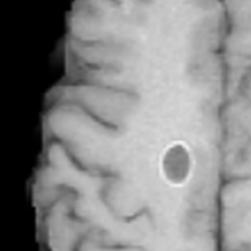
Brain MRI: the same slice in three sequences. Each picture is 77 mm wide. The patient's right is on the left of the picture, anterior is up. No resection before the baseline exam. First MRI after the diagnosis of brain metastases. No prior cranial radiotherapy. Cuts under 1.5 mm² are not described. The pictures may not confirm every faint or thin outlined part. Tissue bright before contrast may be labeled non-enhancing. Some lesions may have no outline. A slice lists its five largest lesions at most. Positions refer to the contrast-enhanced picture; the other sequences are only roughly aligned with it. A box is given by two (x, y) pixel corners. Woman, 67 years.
Unenhanced T1-weighted image.
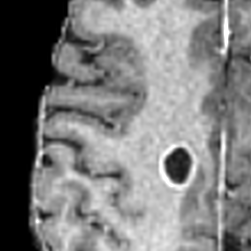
Post-contrast T1-weighted image.
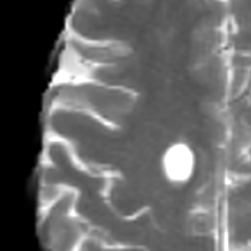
T2-weighted image.
Findings: In the right frontoparietal region there is a lesion, 16 × 13 mm. Position: box (157, 141)-(198, 191).
Impression: Lesion in the right frontoparietal region.